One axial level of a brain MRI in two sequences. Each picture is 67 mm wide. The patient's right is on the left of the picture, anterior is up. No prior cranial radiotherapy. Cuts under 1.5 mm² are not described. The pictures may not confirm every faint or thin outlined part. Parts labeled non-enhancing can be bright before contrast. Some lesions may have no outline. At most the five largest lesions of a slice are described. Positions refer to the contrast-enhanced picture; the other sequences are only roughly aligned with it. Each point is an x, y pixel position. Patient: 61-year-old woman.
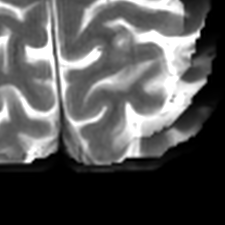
T2-weighted image.
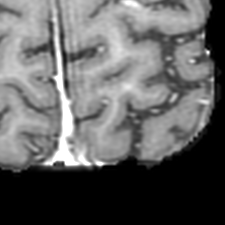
Contrast-enhanced T1-weighted image.
In the left frontoparietal region there is a metastatic lesion, 4 mm. Bright T2/FLAIR signal (edema) of 7 × 5 mm surrounds it. Location in the picture: (113, 51). A metastatic lesion in the left parietal lobe measures 5 × 3 mm. It has a part labeled non-enhancing. In the picture: (119, 91). In the left frontoparietal region there is a lesion, 8 × 4 mm in the part shown. It has a part labeled non-enhancing. Location in the picture: (126, 4).